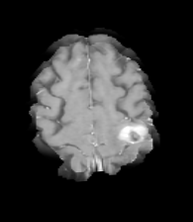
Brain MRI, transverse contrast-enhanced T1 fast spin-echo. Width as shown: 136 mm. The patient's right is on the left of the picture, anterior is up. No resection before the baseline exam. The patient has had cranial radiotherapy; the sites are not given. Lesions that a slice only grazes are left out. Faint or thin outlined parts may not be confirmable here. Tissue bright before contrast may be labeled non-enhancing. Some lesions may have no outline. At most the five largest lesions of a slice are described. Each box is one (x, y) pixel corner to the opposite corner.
{"lesion 1": "metastatic lesion in the left frontoparietal region, 22 × 17 mm in two parts, with a part labeled non-enhancing; parts at box (119, 123) to (149, 146) and box (130, 122) to (133, 124)"}